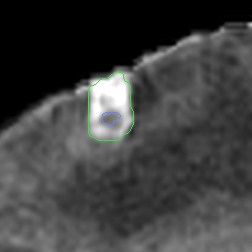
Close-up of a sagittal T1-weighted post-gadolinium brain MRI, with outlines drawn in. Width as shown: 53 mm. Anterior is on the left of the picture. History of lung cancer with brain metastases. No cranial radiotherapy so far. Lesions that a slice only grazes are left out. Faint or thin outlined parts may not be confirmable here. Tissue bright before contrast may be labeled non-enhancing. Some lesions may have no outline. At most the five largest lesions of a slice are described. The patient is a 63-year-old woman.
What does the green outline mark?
In the right frontal lobe there is an enhancing lesion, 15 × 11 mm. It is partly non-enhancing.
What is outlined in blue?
The non-enhancing core, 4 mm.